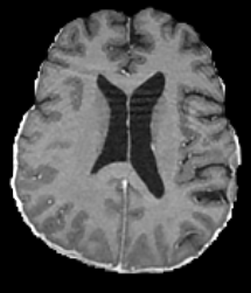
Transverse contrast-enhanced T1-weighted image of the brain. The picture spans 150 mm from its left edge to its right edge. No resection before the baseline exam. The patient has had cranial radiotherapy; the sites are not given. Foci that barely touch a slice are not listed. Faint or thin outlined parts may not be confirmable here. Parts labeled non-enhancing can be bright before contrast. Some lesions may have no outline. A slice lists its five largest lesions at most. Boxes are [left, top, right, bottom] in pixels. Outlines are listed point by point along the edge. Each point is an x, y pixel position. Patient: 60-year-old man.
A sheet-like enhancing lesion, 147 mm from end to end in four parts, lies on both sides of the midline. Location in the picture: largest parts at outline 28,111 28,120 18,138 20,148 18,149 16,193 21,201 27,204 27,213 33,227 46,237 53,238 56,245 66,250 81,251 84,258 92,262 110,265 113,272 101,269 98,266 86,265 81,261 59,254 51,249 33,234 17,211 16,201 13,199 13,190 9,181 13,175 13,144 17,129 20,127 23,115 and box [35, 80, 39, 91] and (236, 159).